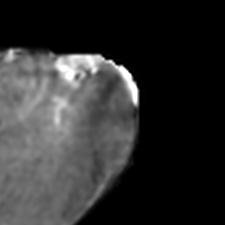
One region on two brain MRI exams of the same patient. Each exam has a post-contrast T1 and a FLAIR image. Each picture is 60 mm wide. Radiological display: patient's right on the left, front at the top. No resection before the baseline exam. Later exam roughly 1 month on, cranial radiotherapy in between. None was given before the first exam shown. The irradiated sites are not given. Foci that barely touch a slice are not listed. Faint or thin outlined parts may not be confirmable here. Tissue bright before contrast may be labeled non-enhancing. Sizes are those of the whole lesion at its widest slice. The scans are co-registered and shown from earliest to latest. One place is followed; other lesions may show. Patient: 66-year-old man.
First exam: 14 × 7 mm, 0.50 mL.
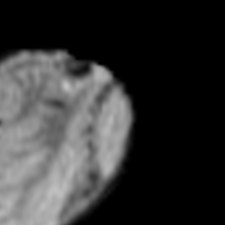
First exam, FLAIR: edema 4 mm at this level, 0.15 mL in all.
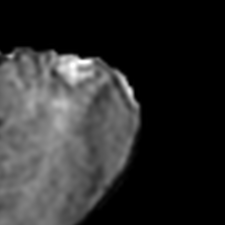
Second exam: 12 × 7 mm, 0.38 mL.
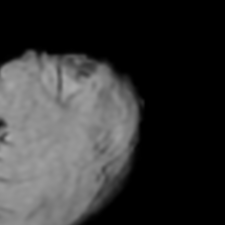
Second exam, FLAIR: edema 12 × 10 mm at this level, 0.52 mL in all.
A lesion in the left cerebellar hemisphere is followed. On the second exam, it measures 12 mm against 14 mm before (volume 0.50 to 0.38 mL).